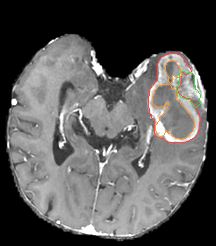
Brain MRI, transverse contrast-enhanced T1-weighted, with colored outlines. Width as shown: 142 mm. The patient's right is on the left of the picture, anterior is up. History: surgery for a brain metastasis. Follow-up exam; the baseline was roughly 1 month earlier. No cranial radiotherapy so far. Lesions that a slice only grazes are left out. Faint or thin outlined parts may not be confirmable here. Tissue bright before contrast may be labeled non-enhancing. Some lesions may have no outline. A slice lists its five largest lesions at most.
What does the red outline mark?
Outlined tumor tissue touching the cavity in the left cerebral hemisphere measures 59 × 32 mm. It has a part labeled non-enhancing.
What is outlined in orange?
The part labeled non-enhancing, 38 × 25 mm.
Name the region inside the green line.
A resection cavity of 25 × 15 mm lies in the left temporal lobe.